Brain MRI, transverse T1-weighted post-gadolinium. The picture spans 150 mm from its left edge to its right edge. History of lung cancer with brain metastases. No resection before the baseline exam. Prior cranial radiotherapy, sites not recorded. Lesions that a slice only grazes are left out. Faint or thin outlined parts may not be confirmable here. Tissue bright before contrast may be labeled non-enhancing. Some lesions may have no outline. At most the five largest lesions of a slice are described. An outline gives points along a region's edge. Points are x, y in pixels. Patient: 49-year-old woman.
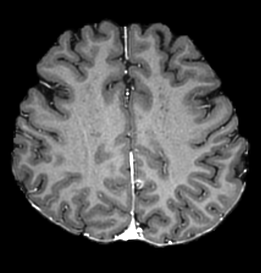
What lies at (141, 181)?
A metastasis in the paramedian parietal region measures 6 × 6 mm.
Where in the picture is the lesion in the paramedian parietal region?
Outline 137,179 144,180 143,189 137,189 137,186 140,184 139,183 135,182.